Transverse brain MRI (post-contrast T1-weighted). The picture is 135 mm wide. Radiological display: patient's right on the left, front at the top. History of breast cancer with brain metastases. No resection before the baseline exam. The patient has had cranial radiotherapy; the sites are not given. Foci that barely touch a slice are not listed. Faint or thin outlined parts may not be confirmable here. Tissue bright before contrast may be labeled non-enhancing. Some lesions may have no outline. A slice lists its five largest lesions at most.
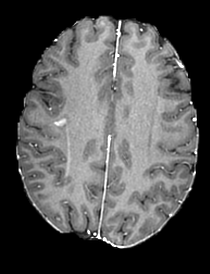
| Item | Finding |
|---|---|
| Lesion 1 | enhancing lesion in the right frontal lobe, 9 × 6 mm |